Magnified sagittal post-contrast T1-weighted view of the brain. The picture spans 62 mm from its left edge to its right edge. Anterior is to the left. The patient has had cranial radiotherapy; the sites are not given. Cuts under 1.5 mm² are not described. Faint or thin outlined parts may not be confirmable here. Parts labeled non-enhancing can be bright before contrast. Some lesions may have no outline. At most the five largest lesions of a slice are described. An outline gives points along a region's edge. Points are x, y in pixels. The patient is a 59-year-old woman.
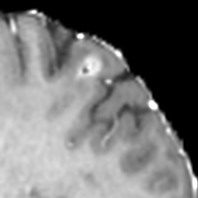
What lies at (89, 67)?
An enhancing nodule in the left parietal lobe measures 11 × 8 mm.
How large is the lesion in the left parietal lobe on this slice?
About 11 × 8 mm.